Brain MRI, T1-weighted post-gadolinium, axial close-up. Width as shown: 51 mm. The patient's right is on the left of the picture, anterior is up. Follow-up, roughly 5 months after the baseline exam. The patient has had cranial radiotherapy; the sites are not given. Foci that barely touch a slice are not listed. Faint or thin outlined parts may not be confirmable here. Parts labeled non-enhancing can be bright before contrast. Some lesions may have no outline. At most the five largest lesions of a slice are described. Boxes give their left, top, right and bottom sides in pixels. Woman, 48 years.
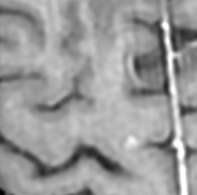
{"lesion 1": "faint lesion in the right frontoparietal region, 4 mm; box left=126, top=134, right=140, bottom=148"}